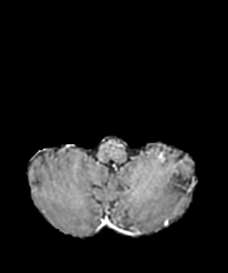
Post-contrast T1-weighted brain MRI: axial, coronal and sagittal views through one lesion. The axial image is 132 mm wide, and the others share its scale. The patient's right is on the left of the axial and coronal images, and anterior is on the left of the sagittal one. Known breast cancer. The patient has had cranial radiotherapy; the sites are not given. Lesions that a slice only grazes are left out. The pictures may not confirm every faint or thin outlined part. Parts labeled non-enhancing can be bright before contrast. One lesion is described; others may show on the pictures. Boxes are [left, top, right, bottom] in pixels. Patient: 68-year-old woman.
Axial: 6 × 4 mm, box [159, 151, 165, 161].
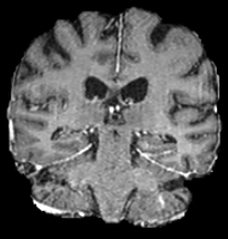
Coronal: 9 × 4 mm, box [159, 194, 165, 208].
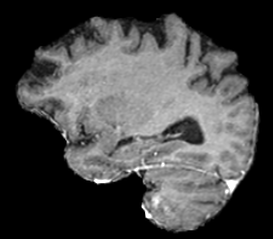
Sagittal: 8 × 5 mm, box [152, 195, 161, 208].
The images show a metastasis in the left cerebellar hemisphere. It measures 6 × 4 mm in the axial plane and 8 mm in total height, with a volume of 0.07 mL.